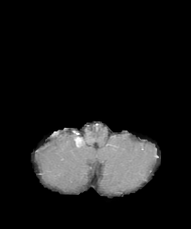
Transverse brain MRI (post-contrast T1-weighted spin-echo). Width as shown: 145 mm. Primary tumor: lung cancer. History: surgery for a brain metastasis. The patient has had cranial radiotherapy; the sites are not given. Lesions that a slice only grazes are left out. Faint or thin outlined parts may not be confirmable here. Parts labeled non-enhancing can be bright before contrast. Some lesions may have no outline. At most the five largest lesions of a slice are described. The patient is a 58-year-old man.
An enhancing metastasis, 9 × 6 mm, lies in the right cerebellar hemisphere.